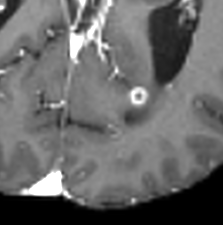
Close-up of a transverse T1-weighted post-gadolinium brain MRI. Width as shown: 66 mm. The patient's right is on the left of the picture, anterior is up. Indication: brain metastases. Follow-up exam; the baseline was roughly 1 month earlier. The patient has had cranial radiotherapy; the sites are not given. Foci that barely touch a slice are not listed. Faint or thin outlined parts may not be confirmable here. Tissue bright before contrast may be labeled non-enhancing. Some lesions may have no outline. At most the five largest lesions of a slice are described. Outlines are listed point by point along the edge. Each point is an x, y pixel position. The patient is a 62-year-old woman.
Findings: In the left occipital lobe there is an enhancing nodule, 7 × 7 mm. Position: outline (132, 87) (148, 89) (148, 101) (141, 108) (133, 108) (127, 100) (127, 90).
Impression: Enhancing metastasis in the left occipital lobe.